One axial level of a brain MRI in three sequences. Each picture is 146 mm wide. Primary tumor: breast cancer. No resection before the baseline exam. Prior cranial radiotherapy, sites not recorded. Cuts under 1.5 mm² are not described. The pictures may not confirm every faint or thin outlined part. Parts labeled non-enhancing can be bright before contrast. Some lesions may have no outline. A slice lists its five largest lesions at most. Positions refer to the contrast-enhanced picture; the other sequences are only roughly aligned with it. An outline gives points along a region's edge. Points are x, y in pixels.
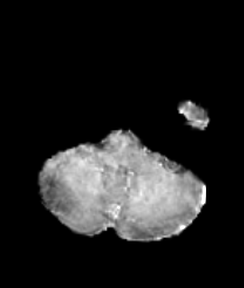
Contrast-enhanced T1-weighted image.
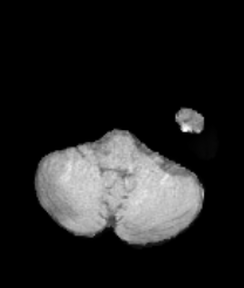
Pre-contrast T1-weighted image.
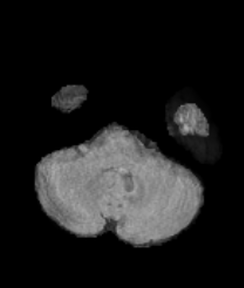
FLAIR image.
There is a lesion in the cerebellum near the midline, measuring 7 × 3 mm. Its enhancement is faint at this level. There is no edema around it at this level. In the picture: outline 127,177 131,177 129,188 126,186.